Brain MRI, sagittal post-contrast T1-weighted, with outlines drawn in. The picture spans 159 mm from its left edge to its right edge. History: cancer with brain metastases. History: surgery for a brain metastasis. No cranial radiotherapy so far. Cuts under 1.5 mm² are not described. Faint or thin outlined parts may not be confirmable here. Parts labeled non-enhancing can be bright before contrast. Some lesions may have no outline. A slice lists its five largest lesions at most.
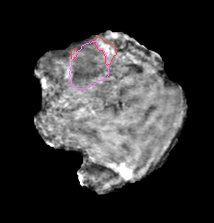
Red: tumor; magenta: surgical cavity.
There is a surgical cavity in the left frontal lobe, 37 × 29 mm on this slice. There is enhancing tissue at the cavity margin in the left frontal lobe, measuring 33 × 21 mm in two parts.